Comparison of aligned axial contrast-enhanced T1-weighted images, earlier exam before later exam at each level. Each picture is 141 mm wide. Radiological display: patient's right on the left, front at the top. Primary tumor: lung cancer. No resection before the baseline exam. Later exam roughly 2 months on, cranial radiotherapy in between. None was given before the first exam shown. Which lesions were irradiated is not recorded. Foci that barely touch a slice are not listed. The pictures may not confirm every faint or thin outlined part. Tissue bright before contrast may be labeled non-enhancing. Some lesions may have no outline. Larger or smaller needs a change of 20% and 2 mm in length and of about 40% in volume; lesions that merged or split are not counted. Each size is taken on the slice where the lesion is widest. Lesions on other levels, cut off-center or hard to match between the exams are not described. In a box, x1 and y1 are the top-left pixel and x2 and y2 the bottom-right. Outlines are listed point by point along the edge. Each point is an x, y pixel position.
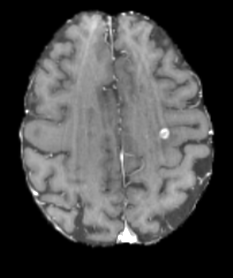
Level 1, earlier: lesion in the left frontal lobe, 8 mm, outline 161,128 167,128 170,130 169,138 164,140 159,136 159,129.
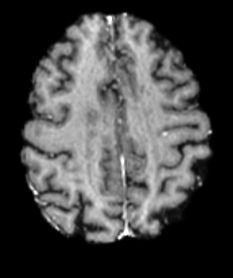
Level 1, later: the lesion in the left frontal lobe has shrunk from 8 to 4 mm (volume 0.17 to 0.02 mL), box x1=162 y1=131 x2=167 y2=137.
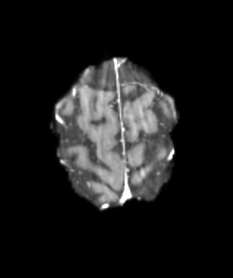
Level 2, earlier: no lesion outlined.
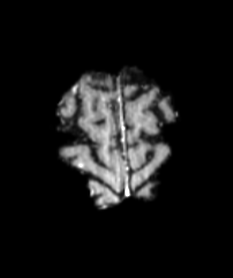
Level 2, later: the lesion in the right frontoparietal region has newly appeared (4 mm), box x1=78 y1=164 x2=84 y2=168.
- Among the lesions described: one smaller and one new.